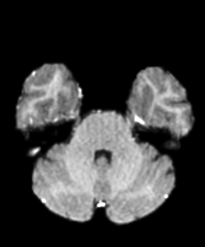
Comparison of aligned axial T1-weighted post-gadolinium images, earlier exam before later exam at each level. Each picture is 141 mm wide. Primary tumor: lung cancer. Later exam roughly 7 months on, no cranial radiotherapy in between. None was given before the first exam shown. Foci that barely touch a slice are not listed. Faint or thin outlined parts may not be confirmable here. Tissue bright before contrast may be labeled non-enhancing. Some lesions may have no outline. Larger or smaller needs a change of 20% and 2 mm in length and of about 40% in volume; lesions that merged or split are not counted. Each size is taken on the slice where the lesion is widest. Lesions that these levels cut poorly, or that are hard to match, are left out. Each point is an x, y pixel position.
Level 1, earlier: no lesion outlined.
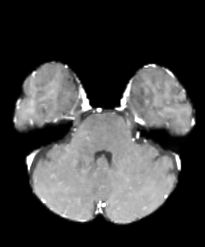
Level 1, later: the lesion in the right posterior fossa is new, measuring 3 mm, (87, 138); the lesion in the right cerebellar hemisphere was not there before and measures 4 mm, (51, 176); the lesion in the left cerebellar hemisphere was not there before and measures 3 mm, (129, 187).
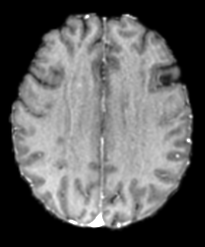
Level 2, earlier: lesion in the right frontal lobe, 4 mm, faint, (79, 84).
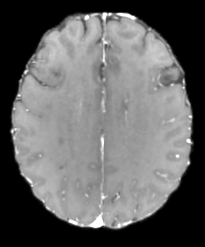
Level 2, later: the lesion in the right frontal lobe is no longer outlined (previously 4 mm).
Among the lesions described: three new and one no longer outlined.